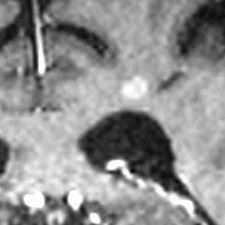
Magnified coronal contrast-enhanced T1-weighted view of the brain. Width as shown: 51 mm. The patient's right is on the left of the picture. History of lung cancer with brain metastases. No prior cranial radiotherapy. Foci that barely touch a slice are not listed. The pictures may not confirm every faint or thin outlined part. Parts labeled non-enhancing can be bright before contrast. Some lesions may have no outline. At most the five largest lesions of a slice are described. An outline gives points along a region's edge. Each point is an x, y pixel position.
In the left frontoparietal region there is an enhancing metastasis, 8 × 7 mm. In the picture: outline (131, 76) (149, 79) (145, 103) (120, 102) (119, 82).